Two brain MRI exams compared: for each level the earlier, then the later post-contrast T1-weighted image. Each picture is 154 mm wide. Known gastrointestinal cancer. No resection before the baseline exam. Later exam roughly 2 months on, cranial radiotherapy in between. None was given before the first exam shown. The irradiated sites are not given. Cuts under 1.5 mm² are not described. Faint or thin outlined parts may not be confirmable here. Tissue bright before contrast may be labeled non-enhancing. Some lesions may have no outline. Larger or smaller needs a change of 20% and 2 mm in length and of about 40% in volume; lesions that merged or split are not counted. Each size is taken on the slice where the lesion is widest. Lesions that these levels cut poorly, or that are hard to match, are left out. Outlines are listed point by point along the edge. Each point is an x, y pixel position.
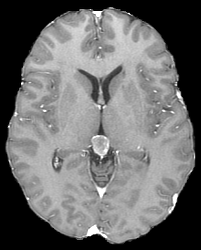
Level 1, earlier: lesion near the midline, 18 mm, outline (94, 135) (105, 135) (109, 139) (109, 151) (106, 155) (101, 156) (93, 152) (93, 145) (90, 139).
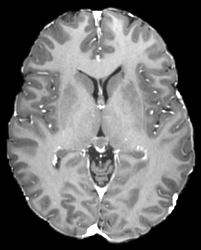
Level 1, later: the lesion near the midline decreased from 18 to 14 mm (volume 1.6 to 0.43 mL), largest parts at outline (95, 137) (97, 137) (98, 138) (100, 138) (99, 140) (94, 140) (93, 141) (94, 141) (94, 145) (92, 144) (91, 140) (92, 139) (92, 138) (94, 138) and outline (103, 146) (105, 146) (105, 150) (103, 151) (99, 151) (98, 150) (98, 148) (101, 150) (102, 149) (103, 148) and outline (102, 137) (104, 138) (108, 137) (109, 141) (107, 140) (104, 142).
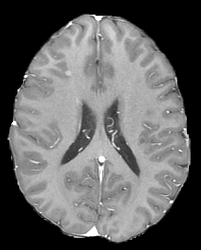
Level 2, earlier: lesion in the right frontal lobe, 7 mm, faint, outline (66, 70) (72, 72) (70, 77) (65, 76) (64, 71).
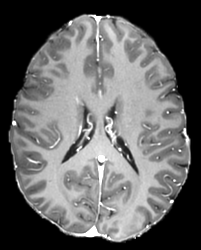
Level 2, later: the lesion in the right frontal lobe has no outline now; it measured 7 mm.
{"changes": "one smaller, one no longer outlined"}